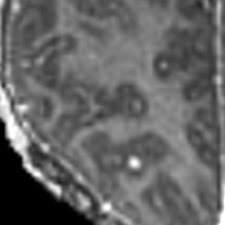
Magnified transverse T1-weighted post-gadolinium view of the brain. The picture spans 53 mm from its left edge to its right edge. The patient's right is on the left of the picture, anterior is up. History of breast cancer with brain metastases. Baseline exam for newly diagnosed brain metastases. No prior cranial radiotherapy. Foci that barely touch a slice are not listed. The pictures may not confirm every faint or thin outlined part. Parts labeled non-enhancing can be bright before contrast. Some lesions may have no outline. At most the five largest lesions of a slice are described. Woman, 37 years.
Findings: A metastasis in the right parietal lobe measures 4 mm.
Impression: Enhancing nodule in the right parietal lobe.